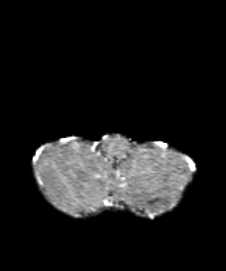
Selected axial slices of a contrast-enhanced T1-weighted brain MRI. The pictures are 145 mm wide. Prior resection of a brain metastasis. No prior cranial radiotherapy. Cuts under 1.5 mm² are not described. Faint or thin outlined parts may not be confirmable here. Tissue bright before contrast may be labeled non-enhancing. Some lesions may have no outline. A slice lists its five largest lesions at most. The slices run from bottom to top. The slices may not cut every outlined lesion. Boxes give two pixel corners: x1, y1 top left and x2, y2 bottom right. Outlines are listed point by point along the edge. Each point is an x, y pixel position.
Slice 1: No metastasis is outlined at this level.
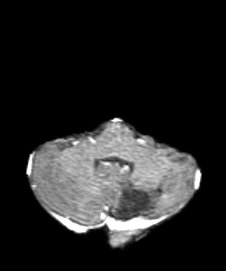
Slice 2: Surgical cavity in the left cerebellar hemisphere, 29 × 22 mm; parts at (134, 203) and (156, 191).
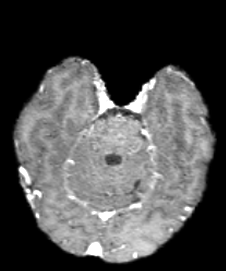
Slice 3: Surgical cavity in the left cerebellar hemisphere, 8 × 6 mm; (137, 184).
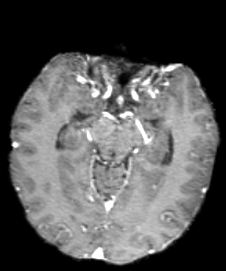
Slice 4: No metastasis is outlined at this level.
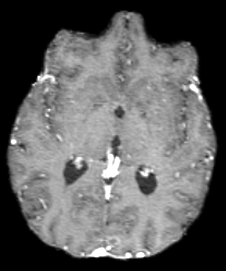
Slice 5: Ring-enhancing lesion in the left occipital lobe, 10 × 8 mm, (110, 241).
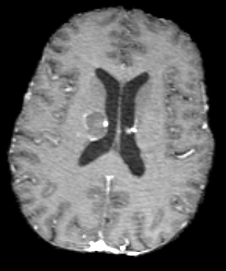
Slice 6: Ring-enhancing lesion in the right subinsular region, 22 × 17 mm, (94, 121).
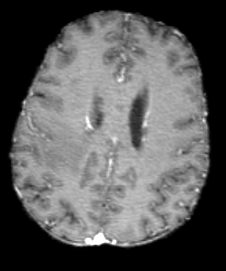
Slice 7: No metastasis recorded here.
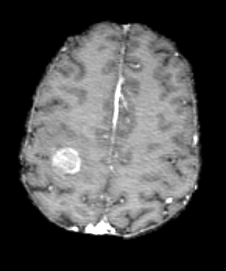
Slice 8: Metastasis in the right frontoparietal region, 22 × 21 mm, (66, 161).
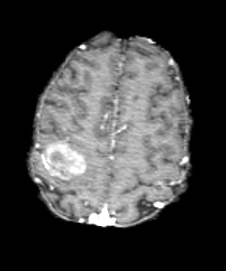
Slice 9: Metastatic lesion in the right frontoparietal region, 31 × 24 mm, (63, 162); poorly enhancing lesion in the left frontoparietal region, 9 × 8 mm, (159, 186).
- Number of metastases: four; total tumor volume 11 mL.
- The largest by volume lies in the right frontoparietal region and measures 31 × 24 mm.
- Surgical cavity in the left cerebellar hemisphere, 37 × 21 mm, with no outlined tumor touching it.